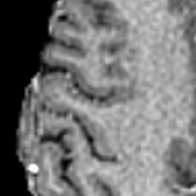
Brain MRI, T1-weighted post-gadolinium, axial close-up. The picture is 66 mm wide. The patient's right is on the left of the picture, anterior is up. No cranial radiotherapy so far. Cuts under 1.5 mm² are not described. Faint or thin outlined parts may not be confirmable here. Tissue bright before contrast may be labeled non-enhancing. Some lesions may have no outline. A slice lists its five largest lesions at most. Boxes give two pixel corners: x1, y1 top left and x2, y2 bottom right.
An enhancing metastasis, 3 mm, lies in the right frontal lobe. In the picture: box x1=105 y1=57 x2=113 y2=64.